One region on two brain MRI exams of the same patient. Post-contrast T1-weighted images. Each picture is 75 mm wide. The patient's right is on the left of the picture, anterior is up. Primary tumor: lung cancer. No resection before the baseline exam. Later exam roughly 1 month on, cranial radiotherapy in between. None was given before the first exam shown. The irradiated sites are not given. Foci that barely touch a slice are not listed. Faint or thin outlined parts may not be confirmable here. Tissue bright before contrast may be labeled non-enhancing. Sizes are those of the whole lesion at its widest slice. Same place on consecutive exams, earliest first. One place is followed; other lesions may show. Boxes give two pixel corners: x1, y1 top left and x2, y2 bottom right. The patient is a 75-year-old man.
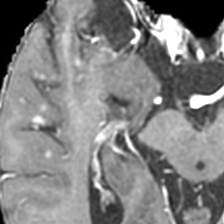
First exam: 3 mm, 0.008 mL, box x1=45 y1=150 x2=52 y2=157.
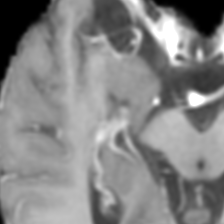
Second exam: no lesion outlined at this place.
Findings: Target: a lesion in the right temporal lobe. On the second exam, it is no longer outlined (previously 3 mm).
Impression: Lesion in the right temporal lobe: no longer outlined.